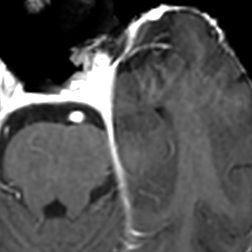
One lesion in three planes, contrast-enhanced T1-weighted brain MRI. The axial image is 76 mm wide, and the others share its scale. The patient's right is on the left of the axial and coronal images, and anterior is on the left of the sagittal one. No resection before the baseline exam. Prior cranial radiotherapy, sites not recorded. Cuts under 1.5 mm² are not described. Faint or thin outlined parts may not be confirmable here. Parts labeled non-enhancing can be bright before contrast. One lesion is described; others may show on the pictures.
Axial: 20 × 16 mm.
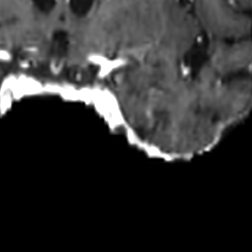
Coronal: 24 mm long and up to 6 mm thick.
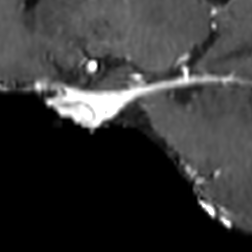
Sagittal: 22 mm long and up to 7 mm thick.
There is a plaque-like enhancing deposit over the left frontotemporal region. It extends over 20 mm in the axial plane and 16 mm in height; volume 1.1 mL.